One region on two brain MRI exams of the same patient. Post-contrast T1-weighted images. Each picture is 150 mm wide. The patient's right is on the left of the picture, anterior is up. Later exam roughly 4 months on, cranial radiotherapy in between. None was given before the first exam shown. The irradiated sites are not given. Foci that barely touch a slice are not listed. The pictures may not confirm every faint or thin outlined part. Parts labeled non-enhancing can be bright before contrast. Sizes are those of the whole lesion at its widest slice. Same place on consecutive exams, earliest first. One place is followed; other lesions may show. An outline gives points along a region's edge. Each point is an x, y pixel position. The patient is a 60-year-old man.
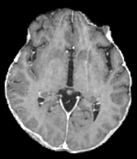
First exam: 147 mm across, 84 mL in three parts, largest parts at outline 18,54 19,57 17,58 17,61 12,69 10,80 8,83 8,84 10,85 10,91 8,92 10,104 23,123 31,131 34,131 46,138 47,141 56,151 42,146 29,136 29,134 21,128 10,109 8,108 8,103 5,96 5,80 8,69 and outline 132,98 132,103 129,109 129,112 123,122 123,124 108,139 108,141 105,144 103,144 91,151 84,151 83,153 68,153 69,150 79,151 88,149 99,144 110,132 110,130 123,117 and (126, 68).
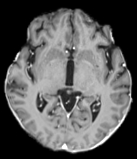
Second exam: 115 mm across, 40 mL in seven parts, parts at outline 75,151 79,151 79,153 75,153 and outline 130,74 132,79 131,97 132,102 130,105 130,110 128,112 128,114 126,115 123,123 121,124 118,129 106,142 94,149 91,149 89,151 83,151 83,149 87,149 92,147 100,142 101,140 103,140 107,133 109,132 109,130 113,127 116,128 117,125 121,122 123,118 122,112 124,108 128,105 128,103 130,102 and outline 10,65 12,65 12,68 9,73 9,79 7,82 7,95 9,97 9,101 13,108 16,111 16,113 18,116 20,117 22,122 24,124 24,126 30,132 31,136 28,136 29,134 26,132 25,130 22,129 19,122 17,121 16,118 13,115 13,113 9,108 7,102 7,98 5,97 5,79 7,77 7,70.
A thin, surface-based enhancing metastasis on both sides of the midline is followed. On the second exam, it has a volume of 40 mL, previously 84 mL.